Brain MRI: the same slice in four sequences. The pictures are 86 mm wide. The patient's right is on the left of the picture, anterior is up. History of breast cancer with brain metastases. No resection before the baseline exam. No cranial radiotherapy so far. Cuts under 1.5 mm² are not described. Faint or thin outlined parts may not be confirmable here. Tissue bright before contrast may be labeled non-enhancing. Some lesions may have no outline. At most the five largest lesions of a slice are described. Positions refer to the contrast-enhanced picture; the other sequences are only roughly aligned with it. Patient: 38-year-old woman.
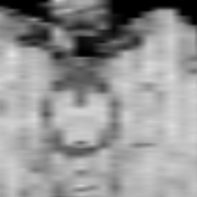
Unenhanced T1-weighted image.
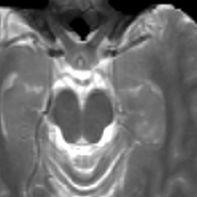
T2-weighted image.
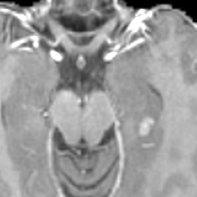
Contrast-enhanced T1-weighted image.
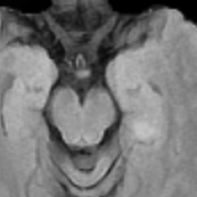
FLAIR image.
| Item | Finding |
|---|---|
| Lesion 1 | enhancing nodule in the left cerebral hemisphere, 10 × 6 mm, edema 12 × 11 mm beside it |